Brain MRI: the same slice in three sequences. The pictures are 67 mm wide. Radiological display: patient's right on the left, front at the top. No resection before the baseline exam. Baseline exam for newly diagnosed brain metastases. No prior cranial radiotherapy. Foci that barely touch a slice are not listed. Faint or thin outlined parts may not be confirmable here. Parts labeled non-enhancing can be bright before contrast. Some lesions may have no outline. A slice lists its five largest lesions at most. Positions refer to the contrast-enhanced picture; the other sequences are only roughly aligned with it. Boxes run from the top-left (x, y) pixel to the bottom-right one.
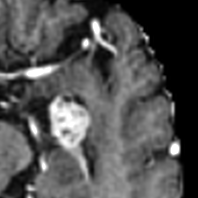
Contrast-enhanced T1-weighted image.
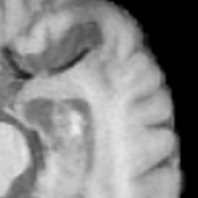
Unenhanced T1-weighted image.
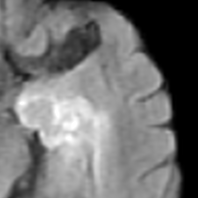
T2 FLAIR image.
- In the left cerebral hemisphere there is an enhancing metastasis, 20 × 15 mm. It is partly non-enhancing. Bright T2/FLAIR signal (edema) of 38 × 24 mm surrounds it. Position: box (49, 97) to (92, 152).